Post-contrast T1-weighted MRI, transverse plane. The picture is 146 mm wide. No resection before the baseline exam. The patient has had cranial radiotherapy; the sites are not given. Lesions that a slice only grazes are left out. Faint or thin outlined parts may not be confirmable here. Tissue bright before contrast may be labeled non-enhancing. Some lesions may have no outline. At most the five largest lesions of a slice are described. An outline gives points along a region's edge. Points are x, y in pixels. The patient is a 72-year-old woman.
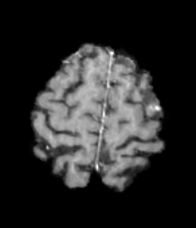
A metastatic lesion in the left frontal lobe measures 10 × 5 mm. Location in the picture: outline 149,104 151,104 154,107 154,106 158,106 159,107 161,107 161,110 160,111 157,111 156,110 151,111 148,107.